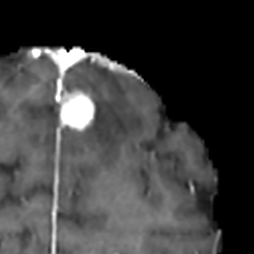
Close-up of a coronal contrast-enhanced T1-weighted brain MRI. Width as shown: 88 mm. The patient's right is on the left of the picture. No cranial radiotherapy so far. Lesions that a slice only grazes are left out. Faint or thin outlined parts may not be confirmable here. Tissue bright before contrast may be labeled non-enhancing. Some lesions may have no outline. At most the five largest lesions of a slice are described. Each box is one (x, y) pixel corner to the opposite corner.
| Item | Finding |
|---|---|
| Lesion 1 | enhancing metastasis in the left parietal lobe, 15 × 14 mm; box (60, 91) to (97, 132) |